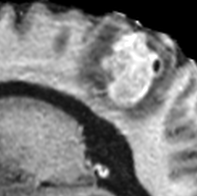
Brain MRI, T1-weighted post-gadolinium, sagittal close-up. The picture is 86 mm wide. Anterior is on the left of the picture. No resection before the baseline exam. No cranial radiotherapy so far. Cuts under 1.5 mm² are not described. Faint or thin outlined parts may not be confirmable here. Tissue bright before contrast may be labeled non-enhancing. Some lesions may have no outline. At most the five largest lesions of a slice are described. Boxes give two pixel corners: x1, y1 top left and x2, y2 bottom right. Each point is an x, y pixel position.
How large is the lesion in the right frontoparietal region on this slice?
About 33 × 27 mm.
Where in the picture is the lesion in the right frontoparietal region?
Box x1=101 y1=30 x2=164 y2=106.
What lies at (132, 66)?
In the right frontoparietal region there is an enhancing metastasis, 33 × 27 mm. It is partly non-enhancing.